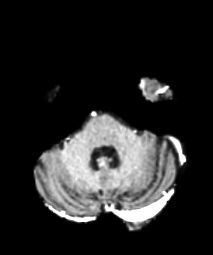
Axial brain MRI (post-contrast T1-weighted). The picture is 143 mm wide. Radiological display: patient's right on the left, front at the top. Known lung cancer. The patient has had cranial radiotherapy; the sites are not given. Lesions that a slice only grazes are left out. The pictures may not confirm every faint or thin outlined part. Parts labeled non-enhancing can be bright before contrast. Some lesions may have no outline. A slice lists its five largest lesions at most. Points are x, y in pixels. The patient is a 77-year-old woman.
There is an enhancing lesion in the cerebellum near the midline, measuring 6 × 5 mm. Position: (101, 163).